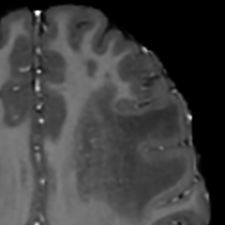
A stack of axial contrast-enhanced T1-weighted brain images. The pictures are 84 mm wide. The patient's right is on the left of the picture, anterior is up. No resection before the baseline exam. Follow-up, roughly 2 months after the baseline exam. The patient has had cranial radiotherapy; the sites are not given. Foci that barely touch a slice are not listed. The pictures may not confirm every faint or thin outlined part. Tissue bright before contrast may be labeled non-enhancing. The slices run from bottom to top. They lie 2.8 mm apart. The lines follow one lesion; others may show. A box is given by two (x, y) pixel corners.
Slice 1: the lesion has no outline here.
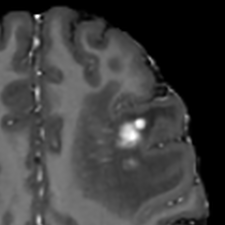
Slice 2: 20 × 11 mm in two parts, parts at box (117, 119)-(147, 151) and box (124, 156)-(138, 170).
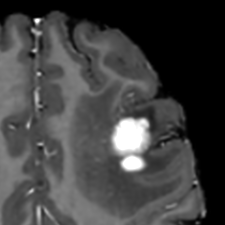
Slice 3: 22 × 16 mm, box (110, 117)-(151, 172).
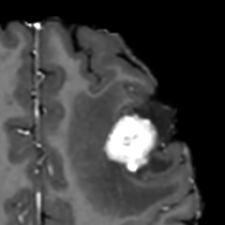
Slice 4: 22 × 20 mm, box (104, 114)-(159, 172).
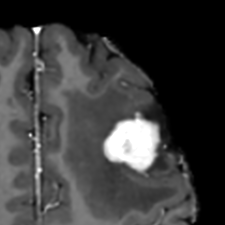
Slice 5: 24 × 21 mm, box (102, 114)-(162, 172).
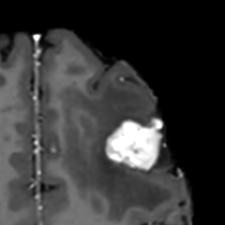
Slice 6: 26 × 21 mm, box (104, 119)-(164, 170).
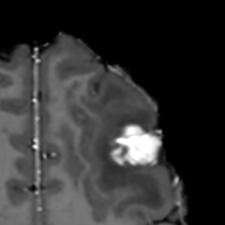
Slice 7: 20 × 17 mm, box (110, 123)-(160, 166).
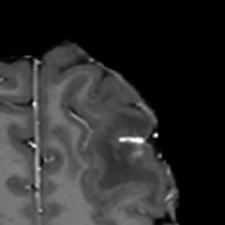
Slice 8: 12 × 10 mm, box (119, 132)-(147, 160).
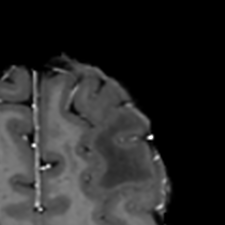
Slice 9: the lesion has no outline here.
There is an enhancing lesion in the left frontal lobe. Overall size: 26 × 21 mm axially, 20 mm craniocaudally; volume 4.5 mL.